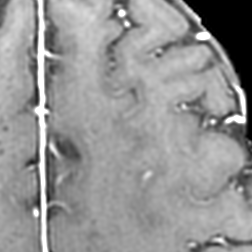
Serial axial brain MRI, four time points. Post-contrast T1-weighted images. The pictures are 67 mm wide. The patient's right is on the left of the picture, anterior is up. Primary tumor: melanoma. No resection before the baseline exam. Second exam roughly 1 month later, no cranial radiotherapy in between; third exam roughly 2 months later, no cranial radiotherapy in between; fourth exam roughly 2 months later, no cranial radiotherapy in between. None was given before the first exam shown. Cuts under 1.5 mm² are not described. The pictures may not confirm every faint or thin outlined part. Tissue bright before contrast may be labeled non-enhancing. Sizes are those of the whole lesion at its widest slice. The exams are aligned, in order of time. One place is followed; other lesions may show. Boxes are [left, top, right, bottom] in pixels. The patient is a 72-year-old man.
First exam: 4 mm, 0.02 mL, faint, box [143, 171, 154, 183].
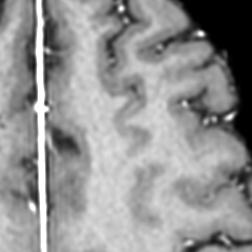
Second exam: no lesion outlined at this place.
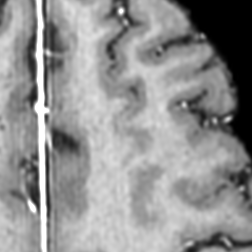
Third exam: no lesion outlined at this place.
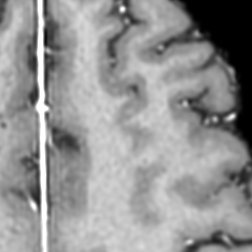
Fourth exam: no lesion outlined at this place.
- Target: a metastasis in the left frontal lobe.
- On the second exam, it is not outlined any more (4 mm before).
- On the third exam, it still has no outline.
- On the fourth exam, it still has no outline.